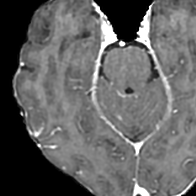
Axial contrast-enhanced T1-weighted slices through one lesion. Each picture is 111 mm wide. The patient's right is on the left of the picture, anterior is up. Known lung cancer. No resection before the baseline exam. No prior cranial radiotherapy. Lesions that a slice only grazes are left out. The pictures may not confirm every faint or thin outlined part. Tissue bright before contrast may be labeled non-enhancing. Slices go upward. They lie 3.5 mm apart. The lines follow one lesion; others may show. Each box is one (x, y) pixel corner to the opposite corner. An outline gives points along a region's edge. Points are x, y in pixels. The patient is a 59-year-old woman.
Slice 1: the lesion has no outline here.
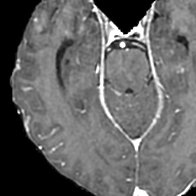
Slice 2: 6 × 3 mm, faint, (61, 143).
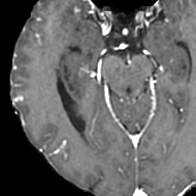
Slice 3: 70 × 27 mm in three parts, parts at box (16, 96) to (23, 101) and box (36, 34) to (39, 37) and outline 63,140 66,140 67,143 64,147 60,150 58,154 55,154 53,156 49,156 49,154 52,153 60,146.
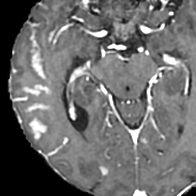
Slice 4: 75 × 25 mm in seven parts, largest parts at box (23, 85) to (51, 95) and box (29, 119) to (47, 139) and box (32, 55) to (45, 78).
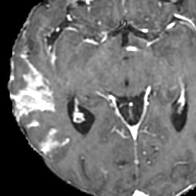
Slice 5: 63 × 23 mm in five parts, largest parts at box (16, 58) to (55, 114) and box (27, 119) to (38, 128) and outline 51,129 57,130 53,135 53,138 55,140 61,142 67,140 67,144 63,147 54,148 50,153 44,155 39,145 45,139 46,135 48,133 51,133.
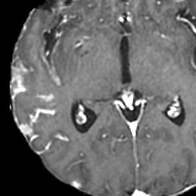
Slice 6: 50 × 24 mm in seven parts, largest parts at box (12, 64) to (26, 93) and box (20, 123) to (33, 136) and box (35, 108) to (55, 118).
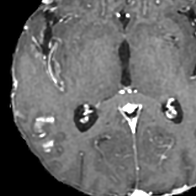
Slice 7: 44 × 16 mm in four parts, largest parts at box (12, 78) to (17, 90) and box (34, 117) to (54, 132) and box (43, 142) to (53, 148).
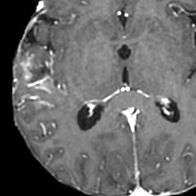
Slice 8: 12 × 6 mm in three parts, faint, parts at box (34, 136) to (40, 138) and box (44, 123) to (50, 128) and box (48, 132) to (51, 134).
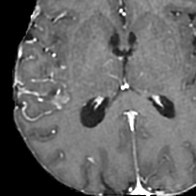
Slice 9: the lesion has no outline here.
- The images show an enhancing metastasis in the right temporoparietal region.
- Overall size: 75 × 25 mm axially, 26 mm craniocaudally; volume 3.5 mL.